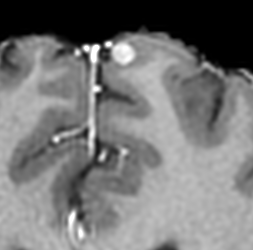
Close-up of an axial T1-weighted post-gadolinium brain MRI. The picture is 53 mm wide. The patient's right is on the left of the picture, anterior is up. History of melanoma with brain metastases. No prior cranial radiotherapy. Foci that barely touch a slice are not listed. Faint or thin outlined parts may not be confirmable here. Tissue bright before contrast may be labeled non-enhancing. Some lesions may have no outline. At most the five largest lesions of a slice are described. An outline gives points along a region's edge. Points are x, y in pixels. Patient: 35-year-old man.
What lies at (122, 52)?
There is an enhancing nodule in the left frontal lobe, measuring 5 × 5 mm.
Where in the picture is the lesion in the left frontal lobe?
Outline 120,42 127,42 135,54 127,65 112,57 113,48.